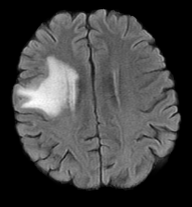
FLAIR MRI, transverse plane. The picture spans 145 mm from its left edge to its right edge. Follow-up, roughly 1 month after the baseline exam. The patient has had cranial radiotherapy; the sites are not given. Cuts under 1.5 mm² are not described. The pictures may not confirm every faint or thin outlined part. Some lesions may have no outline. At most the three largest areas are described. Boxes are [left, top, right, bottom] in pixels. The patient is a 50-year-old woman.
Edema of 49 × 42 mm is seen at this level, with no outlined lesion in it. Extent of the bright signal: box [17, 56, 78, 117].